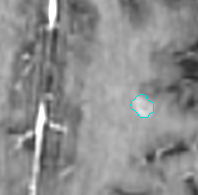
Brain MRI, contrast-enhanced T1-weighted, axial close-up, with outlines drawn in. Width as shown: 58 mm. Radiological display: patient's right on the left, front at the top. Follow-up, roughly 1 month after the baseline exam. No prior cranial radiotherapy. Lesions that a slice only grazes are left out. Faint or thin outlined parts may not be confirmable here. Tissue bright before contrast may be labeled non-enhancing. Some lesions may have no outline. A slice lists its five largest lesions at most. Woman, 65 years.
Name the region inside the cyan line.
In the left frontal lobe there is a poorly enhancing lesion, 7 × 6 mm.